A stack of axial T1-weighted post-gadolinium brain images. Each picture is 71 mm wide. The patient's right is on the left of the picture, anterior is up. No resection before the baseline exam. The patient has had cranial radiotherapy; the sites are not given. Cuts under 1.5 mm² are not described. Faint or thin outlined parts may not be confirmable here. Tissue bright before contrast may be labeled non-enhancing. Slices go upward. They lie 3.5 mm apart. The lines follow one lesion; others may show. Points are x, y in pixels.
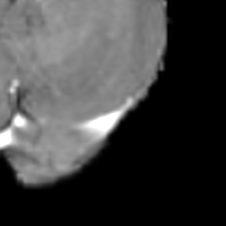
Slice 1: the lesion has no outline here.
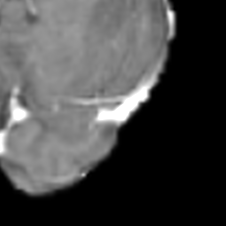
Slice 2: 2 mm, faint, (84, 120).
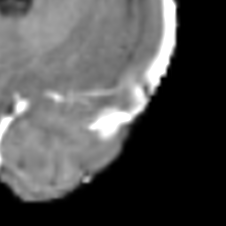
Slice 3: 17 × 11 mm in two parts, with a part labeled non-enhancing, parts at (77, 123) and (106, 124).
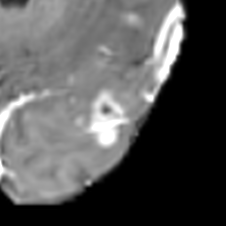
Slice 4: 22 × 17 mm in two parts, with a part labeled non-enhancing, parts at (78, 124) and (107, 110).
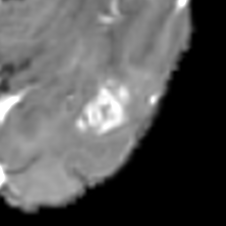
Slice 5: 20 × 15 mm in two parts, with a part labeled non-enhancing, parts at (80, 127) and (106, 111).
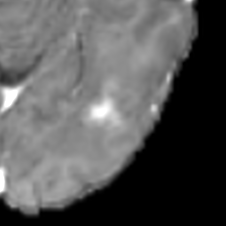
Slice 6: 16 × 13 mm in two parts, parts at (105, 111) and (109, 87).
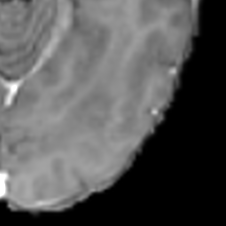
Slice 7: the lesion has no outline here.
Findings: There is an enhancing mass near the tentorium on the left. Overall size: 22 × 17 mm axially, 18 mm craniocaudally; volume 2.1 mL. The part labeled non-enhancing makes up 27% of its volume.